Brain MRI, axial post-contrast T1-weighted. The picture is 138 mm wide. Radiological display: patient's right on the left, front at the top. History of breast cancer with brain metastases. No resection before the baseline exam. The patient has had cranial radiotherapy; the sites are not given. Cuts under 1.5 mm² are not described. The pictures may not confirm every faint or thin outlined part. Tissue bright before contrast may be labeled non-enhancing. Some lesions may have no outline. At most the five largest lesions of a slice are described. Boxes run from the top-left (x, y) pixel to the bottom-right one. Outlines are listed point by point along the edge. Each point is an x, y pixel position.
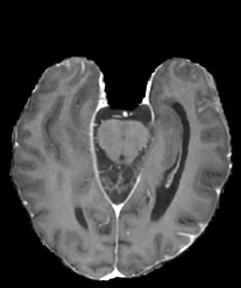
There is a lesion in the paramedian occipital region, measuring 3 mm. Its enhancement is faint at this level. Position: box (126, 231) to (131, 236). A sheet-like enhancing lesion over the left parieto-occipital region measures 29 mm from end to end in three parts. In the picture: parts at box (165, 256) to (171, 259) and outline 180,232 189,235 198,235 198,237 196,237 194,239 194,241 189,247 182,253 178,254 182,246 185,246 189,242 189,238 186,236 180,235 and box (200, 224) to (204, 231).